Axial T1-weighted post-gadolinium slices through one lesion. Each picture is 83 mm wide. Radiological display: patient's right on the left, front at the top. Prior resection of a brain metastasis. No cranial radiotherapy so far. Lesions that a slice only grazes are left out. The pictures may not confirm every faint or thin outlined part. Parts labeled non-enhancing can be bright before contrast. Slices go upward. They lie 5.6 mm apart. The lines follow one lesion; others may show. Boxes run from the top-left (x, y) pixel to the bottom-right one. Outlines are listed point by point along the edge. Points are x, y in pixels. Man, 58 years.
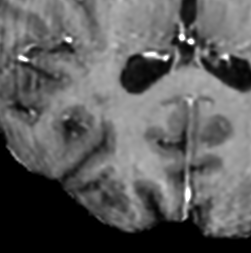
Slice 1: the lesion has no outline here.
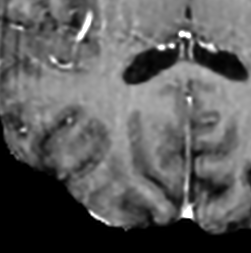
Slice 2: 5 × 2 mm, outline 101,219 104,219 106,222 111,222 115,226 107,227 104,222 100,222.
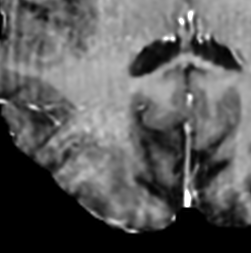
Slice 3: 11 mm from end to end in two parts, parts at box (107, 218) to (128, 227) and box (126, 228) to (137, 233).
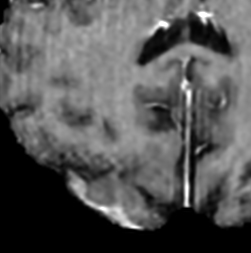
Slice 4: 19 mm from end to end in two parts, parts at box (90, 201) to (95, 209) and outline 107,205 121,206 127,216 142,229 139,231 112,222.
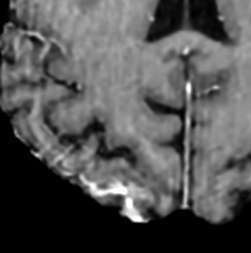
Slice 5: 32 mm from end to end in three parts, parts at outline 65,172 83,173 89,186 84,186 78,178 68,178 64,175 and box (101, 182) to (152, 201) and box (120, 206) to (148, 224).
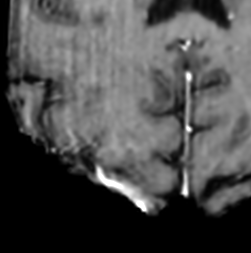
Slice 6: 23 mm long and up to 4 mm thick, outline 97,166 109,180 116,180 128,186 139,186 142,194 145,195 143,198 152,203 150,211 143,212 138,208 137,200 141,195 136,191 124,195 111,186 100,184 97,179.
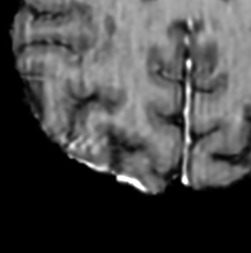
Slice 7: 22 mm long and up to 3 mm thick, outline 85,163 101,165 103,167 113,169 117,173 129,175 141,182 144,185 145,191 141,193 127,182 121,182 117,180 115,175 101,174 92,169 89,169.
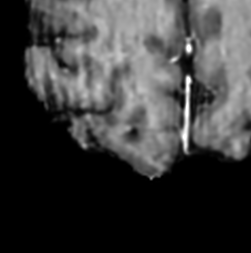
Slice 8: the lesion has no outline here.
{"lesion": "enhancement along the surgical cavity over the right frontoparietal region", "size": "32 mm in the axial plane and 34 mm in height, 1.5 mL"}